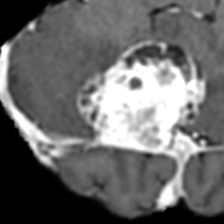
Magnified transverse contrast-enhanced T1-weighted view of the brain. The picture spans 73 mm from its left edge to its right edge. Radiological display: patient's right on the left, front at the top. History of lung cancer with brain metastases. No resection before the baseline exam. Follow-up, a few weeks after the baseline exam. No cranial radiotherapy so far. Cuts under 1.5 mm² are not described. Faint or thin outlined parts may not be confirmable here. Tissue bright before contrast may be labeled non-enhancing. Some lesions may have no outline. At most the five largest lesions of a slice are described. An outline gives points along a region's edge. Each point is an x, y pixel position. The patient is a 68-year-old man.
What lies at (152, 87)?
A metastasis, 44 × 37 mm, lies in the medial cerebellum, mostly on the right. It is partly non-enhancing.
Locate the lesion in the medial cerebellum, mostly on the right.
Outline (142, 39) (184, 44) (207, 78) (195, 126) (178, 127) (166, 153) (103, 144) (76, 113) (80, 84).